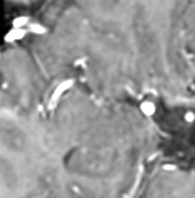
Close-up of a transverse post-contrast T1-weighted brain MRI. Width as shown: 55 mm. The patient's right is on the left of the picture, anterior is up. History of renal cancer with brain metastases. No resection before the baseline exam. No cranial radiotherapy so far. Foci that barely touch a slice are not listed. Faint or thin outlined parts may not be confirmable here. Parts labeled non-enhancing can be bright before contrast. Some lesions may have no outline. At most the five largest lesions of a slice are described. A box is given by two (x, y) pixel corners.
There is a poorly enhancing lesion in the right temporal lobe, measuring 2 mm. Location in the picture: box (80, 148)-(86, 153).